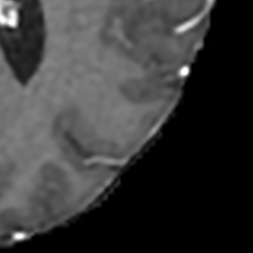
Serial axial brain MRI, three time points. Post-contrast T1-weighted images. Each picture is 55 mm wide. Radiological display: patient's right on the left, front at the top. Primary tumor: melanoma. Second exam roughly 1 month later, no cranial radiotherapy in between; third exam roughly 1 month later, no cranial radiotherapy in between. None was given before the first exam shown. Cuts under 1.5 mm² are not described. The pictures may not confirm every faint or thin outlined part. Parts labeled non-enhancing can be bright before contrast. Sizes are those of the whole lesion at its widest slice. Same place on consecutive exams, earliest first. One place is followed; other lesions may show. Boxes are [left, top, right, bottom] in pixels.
First exam: no lesion outlined at this place.
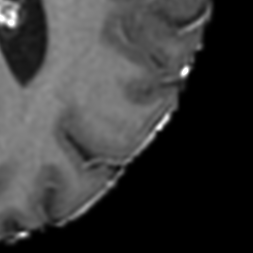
Second exam: no lesion outlined at this place.
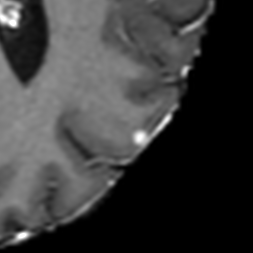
Third exam: 4 mm, 0.02 mL, box [134, 130, 146, 145].
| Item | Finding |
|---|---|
| Lesion | metastasis in the left cerebral hemisphere |
| Second exam | has no outline yet |
| Third exam | was not there before and measures 4 mm |